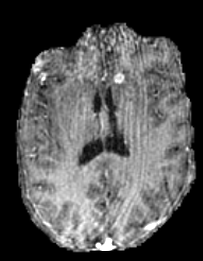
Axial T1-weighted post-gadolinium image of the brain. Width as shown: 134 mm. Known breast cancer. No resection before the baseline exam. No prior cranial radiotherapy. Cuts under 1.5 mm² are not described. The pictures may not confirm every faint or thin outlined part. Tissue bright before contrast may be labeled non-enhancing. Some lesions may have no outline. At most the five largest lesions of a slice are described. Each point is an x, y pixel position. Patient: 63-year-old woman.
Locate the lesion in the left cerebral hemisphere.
(119, 77).
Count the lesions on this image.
One: 8 × 7 mm in the left cerebral hemisphere.
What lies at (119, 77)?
There is an enhancing metastasis in the left cerebral hemisphere, measuring 8 × 7 mm.